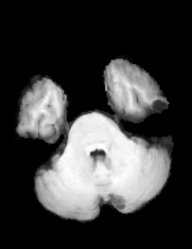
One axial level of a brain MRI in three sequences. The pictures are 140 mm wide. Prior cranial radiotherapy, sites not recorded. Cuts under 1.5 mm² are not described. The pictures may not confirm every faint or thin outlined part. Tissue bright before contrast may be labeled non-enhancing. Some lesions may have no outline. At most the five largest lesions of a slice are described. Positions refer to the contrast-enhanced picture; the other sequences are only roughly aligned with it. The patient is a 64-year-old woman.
Pre-contrast T1-weighted image.
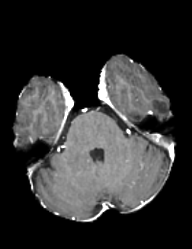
T1-weighted post-gadolinium image.
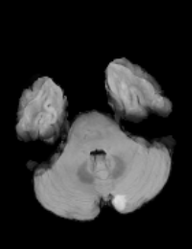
FLAIR image.
A resection cavity of 16 × 9 mm lies in the left temporal lobe.